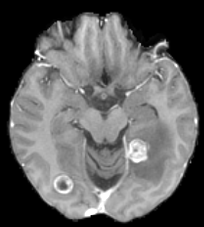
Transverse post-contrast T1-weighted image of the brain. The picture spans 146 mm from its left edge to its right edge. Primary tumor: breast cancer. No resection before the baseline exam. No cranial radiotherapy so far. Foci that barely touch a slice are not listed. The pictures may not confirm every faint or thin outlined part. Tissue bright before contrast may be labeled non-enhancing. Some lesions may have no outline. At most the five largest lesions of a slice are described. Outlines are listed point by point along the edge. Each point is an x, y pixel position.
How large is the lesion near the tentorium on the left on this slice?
About 18 × 18 mm.
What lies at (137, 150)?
Near the tentorium on the left there is an enhancing metastasis, 18 × 18 mm. A small part of it does not enhance.